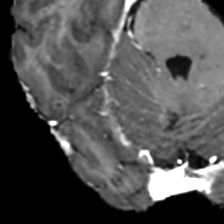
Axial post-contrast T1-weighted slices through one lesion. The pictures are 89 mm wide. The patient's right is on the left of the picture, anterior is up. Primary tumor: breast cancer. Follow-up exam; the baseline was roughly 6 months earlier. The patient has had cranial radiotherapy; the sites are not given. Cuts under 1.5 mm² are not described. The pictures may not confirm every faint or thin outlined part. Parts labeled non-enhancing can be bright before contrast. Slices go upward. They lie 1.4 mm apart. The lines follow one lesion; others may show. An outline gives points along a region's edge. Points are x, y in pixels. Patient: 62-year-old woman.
Slice 1: the lesion has no outline here.
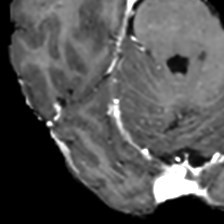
Slice 2: 7 × 5 mm, outline (54, 103) (58, 103) (63, 107) (63, 114) (58, 121) (52, 120) (52, 117) (57, 113) (56, 109) (53, 107).
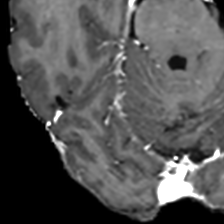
Slice 3: 7 × 4 mm, outline (58, 107) (61, 107) (63, 109) (63, 114) (60, 117) (58, 121) (58, 124) (55, 125) (52, 122) (52, 117) (56, 114) (56, 109).
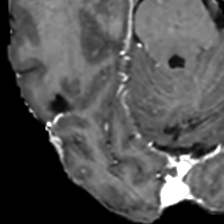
Slice 4: 8 × 3 mm in two parts, parts at outline (61, 112) (64, 112) (65, 115) (64, 116) (61, 116) (60, 117) (60, 120) (58, 122) (58, 123) (57, 123) (54, 125) (52, 123) (54, 117) and outline (69, 112) (70, 115) (67, 116) (66, 113).
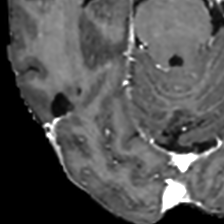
Slice 5: 9 × 3 mm, outline (68, 112) (71, 112) (72, 115) (70, 116) (67, 120) (61, 120) (57, 125) (52, 125) (51, 124) (51, 121) (54, 118) (60, 116) (64, 116).
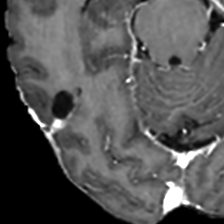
Slice 6: 12 × 6 mm, outline (71, 111) (73, 116) (69, 120) (65, 129) (52, 134) (52, 119) (55, 117) (59, 119) (64, 119).
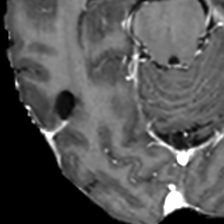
Slice 7: 9 × 3 mm, outline (62, 121) (69, 121) (69, 124) (58, 134) (51, 135).
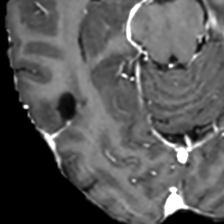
Slice 8: 10 × 3 mm in two parts, parts at outline (64, 127) (65, 131) (57, 138) (55, 139) (51, 138) (52, 133) (55, 133) and outline (67, 120) (73, 123) (68, 127).
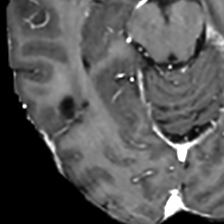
Slice 9: 10 × 3 mm in two parts, faint, parts at outline (67, 126) (68, 130) (65, 131) (59, 136) (53, 137) (54, 133) and outline (70, 119) (73, 120) (71, 123) (68, 123) (67, 121).
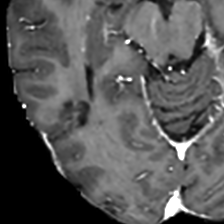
Slice 10: the lesion has no outline here.
{"lesion": "enhancing tissue at the cavity margin in the right temporal lobe", "size": "12 mm in the axial plane and 12 mm in height, 0.21 mL"}